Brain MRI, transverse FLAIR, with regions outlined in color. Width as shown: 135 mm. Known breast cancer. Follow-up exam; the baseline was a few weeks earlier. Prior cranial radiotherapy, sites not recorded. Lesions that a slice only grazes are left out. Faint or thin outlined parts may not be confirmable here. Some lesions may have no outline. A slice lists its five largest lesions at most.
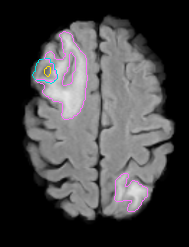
Cyan: tumor; yellow: non-enhancing core; magenta: FLAIR-bright signal (edema or treatment change).
A lesion in the right frontal lobe measures 19 × 17 mm. Bright T2/FLAIR signal (edema or treatment change) of 62 × 37 mm surrounds it.